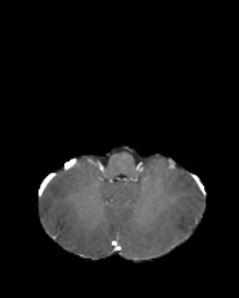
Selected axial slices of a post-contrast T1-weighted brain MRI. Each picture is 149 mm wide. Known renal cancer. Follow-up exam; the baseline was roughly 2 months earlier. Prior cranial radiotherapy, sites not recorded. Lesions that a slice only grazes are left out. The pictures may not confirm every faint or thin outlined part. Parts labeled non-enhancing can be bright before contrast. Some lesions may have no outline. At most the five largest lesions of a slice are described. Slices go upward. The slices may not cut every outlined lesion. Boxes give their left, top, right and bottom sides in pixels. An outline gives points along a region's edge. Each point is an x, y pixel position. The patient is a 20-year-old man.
Slice 1: No metastasis is outlined at this level.
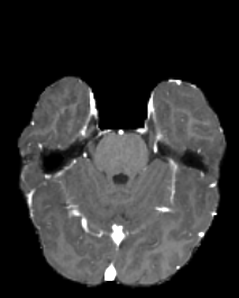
Slice 2: No metastasis recorded here.
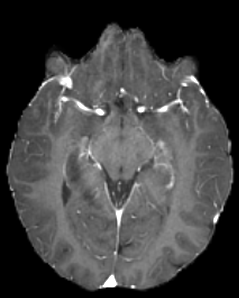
Slice 3: No metastasis recorded here.
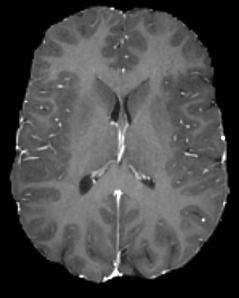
Slice 4: No metastasis recorded here.
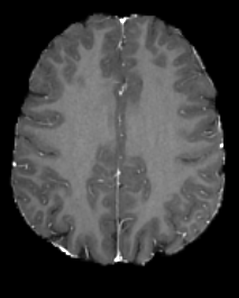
Slice 5: No metastasis is outlined at this level.
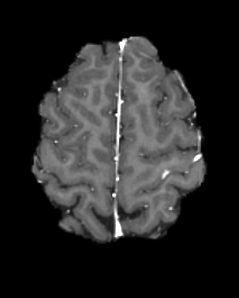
Slice 6: Enhancing lesion in the left frontoparietal region, 9 × 5 mm, outline (165, 169) (172, 170) (172, 172) (170, 173) (164, 179) (164, 180) (161, 180) (162, 173) (164, 172) (164, 170).
One metastasis of 9 × 5 mm (0.16 mL) lies in the left frontoparietal region.